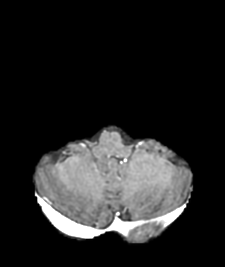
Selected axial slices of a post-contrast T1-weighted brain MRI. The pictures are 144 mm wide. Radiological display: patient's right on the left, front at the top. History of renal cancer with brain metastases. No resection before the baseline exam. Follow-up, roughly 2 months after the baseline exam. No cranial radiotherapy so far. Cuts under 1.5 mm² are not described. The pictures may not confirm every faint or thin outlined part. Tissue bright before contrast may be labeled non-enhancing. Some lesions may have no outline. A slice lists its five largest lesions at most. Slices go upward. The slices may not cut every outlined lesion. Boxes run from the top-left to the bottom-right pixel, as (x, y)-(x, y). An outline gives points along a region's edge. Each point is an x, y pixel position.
Slice 1: No metastasis is outlined at this level.
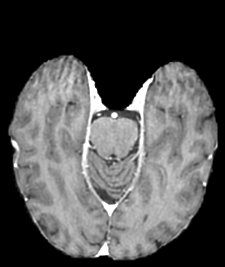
Slice 2: No lesion marked on this slice.
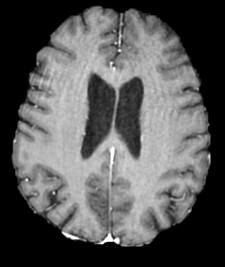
Slice 3: No metastasis is outlined at this level.
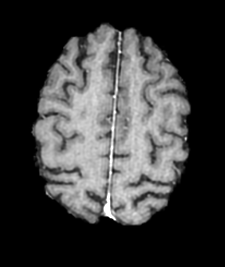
Slice 4: No lesion marked on this slice.
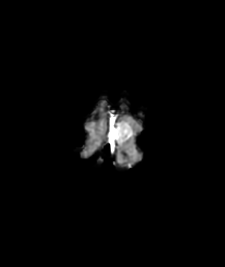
Slice 5: Enhancing metastasis in the left frontal lobe, 15 × 12 mm.
{"metastasis": "single, 15 × 12 mm in the left frontal lobe, 1.0 mL"}